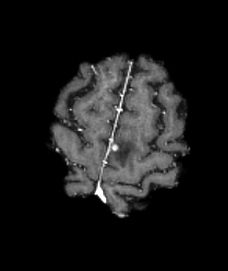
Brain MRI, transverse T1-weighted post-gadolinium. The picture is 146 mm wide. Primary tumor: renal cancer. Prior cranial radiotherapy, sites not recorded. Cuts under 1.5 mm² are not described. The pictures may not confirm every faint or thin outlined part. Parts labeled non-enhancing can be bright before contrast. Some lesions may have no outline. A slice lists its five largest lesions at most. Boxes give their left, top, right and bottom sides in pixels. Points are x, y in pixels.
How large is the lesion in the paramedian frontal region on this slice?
About 6 × 5 mm.
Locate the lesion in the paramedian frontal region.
Box left=111, top=143, right=118, bottom=151.